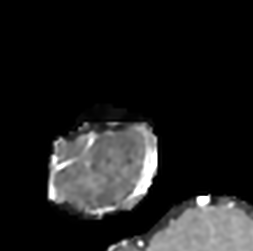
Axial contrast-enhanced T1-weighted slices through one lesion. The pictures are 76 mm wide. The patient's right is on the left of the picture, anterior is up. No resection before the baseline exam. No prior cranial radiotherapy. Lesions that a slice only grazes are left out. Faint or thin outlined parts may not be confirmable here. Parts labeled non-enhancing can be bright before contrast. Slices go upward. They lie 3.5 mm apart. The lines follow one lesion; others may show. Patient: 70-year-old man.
Slice 1: the lesion has no outline here.
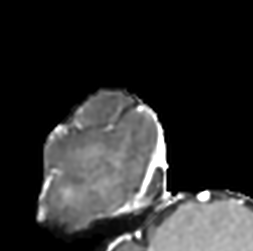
Slice 2: the lesion has no outline here.
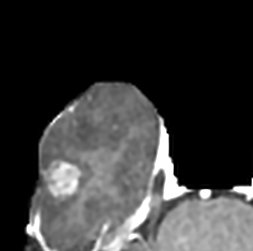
Slice 3: 12 × 12 mm.
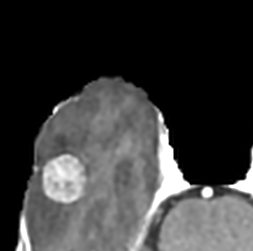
Slice 4: 16 × 15 mm.
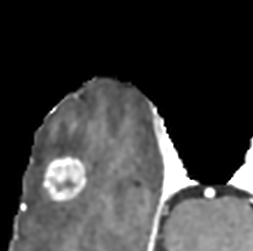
Slice 5: 16 × 14 mm, with a non-enhancing core.
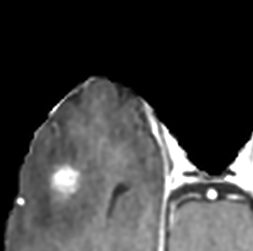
Slice 6: 11 × 8 mm.
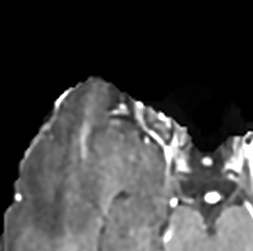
Slice 7: the lesion has no outline here.
- The images show a metastatic lesion in the right temporal lobe.
- It measures 16 × 15 mm in the axial plane and 16 mm in total height, with a volume of 1.8 mL.
- About 5% of the lesion does not enhance.